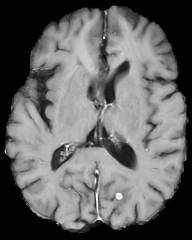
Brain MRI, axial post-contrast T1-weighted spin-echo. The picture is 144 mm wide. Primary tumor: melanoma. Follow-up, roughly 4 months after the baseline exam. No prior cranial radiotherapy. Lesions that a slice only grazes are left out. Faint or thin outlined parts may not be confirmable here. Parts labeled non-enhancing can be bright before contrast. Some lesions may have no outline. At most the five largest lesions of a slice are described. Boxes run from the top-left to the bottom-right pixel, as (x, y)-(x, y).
Findings: In the left parieto-occipital region there is an enhancing metastasis, 8 × 6 mm. Location in the picture: box (114, 191)-(123, 200).
Impression: Enhancing nodule in the left parieto-occipital region.